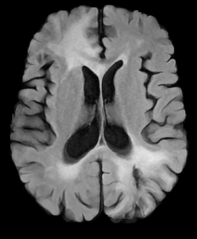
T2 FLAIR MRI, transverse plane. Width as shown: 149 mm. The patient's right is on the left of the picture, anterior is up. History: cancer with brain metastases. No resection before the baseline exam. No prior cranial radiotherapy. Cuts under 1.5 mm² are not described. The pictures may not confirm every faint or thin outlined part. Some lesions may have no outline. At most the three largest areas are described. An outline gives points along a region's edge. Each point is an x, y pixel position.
Edema of 46 × 27 mm is seen at this level, with no outlined lesion in it. Extent of the bright signal: outline 84,16 89,17 88,25 85,28 85,35 93,46 99,48 94,60 104,67 104,71 99,76 84,65 79,69 68,70 66,53 69,30 73,24. An area of bright signal 28 × 22 mm across, in keeping with edema, touches no outlined lesion on this slice. Extent of the bright signal: outline 160,150 165,151 168,155 168,159 161,165 161,169 171,177 170,182 159,175 147,176 143,170 148,168 147,152 156,152.